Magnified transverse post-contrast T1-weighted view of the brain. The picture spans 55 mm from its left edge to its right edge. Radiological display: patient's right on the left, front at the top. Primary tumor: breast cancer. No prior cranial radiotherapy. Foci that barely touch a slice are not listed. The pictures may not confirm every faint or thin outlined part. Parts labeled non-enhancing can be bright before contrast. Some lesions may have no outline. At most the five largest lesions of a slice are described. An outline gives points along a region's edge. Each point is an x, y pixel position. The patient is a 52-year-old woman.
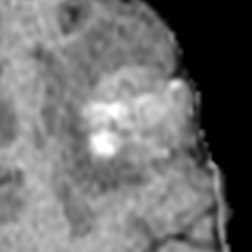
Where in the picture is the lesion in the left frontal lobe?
Outline 120,64 178,74 191,87 188,137 163,162 133,162 121,154 95,162 87,150 81,104 98,79.
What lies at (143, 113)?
In the left frontal lobe there is an enhancing lesion, 27 × 23 mm.
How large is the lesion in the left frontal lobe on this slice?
About 27 × 23 mm.